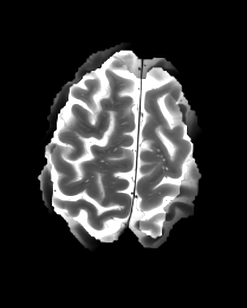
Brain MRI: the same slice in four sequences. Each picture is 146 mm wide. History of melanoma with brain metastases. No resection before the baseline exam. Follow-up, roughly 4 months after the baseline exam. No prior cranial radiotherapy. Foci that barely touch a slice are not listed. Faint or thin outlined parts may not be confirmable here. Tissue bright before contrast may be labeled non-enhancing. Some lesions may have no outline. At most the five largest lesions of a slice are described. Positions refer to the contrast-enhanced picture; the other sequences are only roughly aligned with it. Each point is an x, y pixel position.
T2-weighted image.
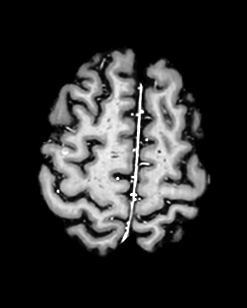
Contrast-enhanced T1-weighted image.
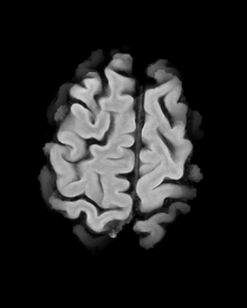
FLAIR image.
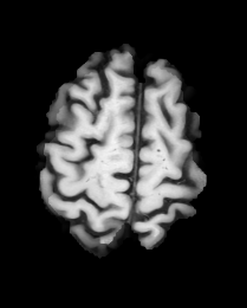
Unenhanced T1-weighted image.
- In the right frontal lobe there is an enhancing nodule, 6 × 5 mm. Position: (64, 150).